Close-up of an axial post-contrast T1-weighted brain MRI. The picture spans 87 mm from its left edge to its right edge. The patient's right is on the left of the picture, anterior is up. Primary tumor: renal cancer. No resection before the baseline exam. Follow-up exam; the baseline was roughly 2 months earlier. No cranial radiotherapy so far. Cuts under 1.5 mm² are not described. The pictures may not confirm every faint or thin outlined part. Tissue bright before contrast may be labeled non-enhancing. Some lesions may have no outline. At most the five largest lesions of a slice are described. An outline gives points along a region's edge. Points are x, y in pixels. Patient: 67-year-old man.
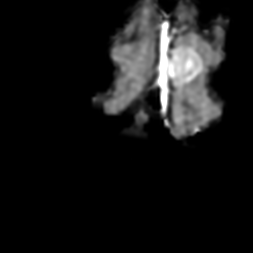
- In the left frontal lobe there is a metastasis, 15 × 13 mm. Location in the picture: outline 177,46 190,46 201,55 203,70 194,81 175,87 168,74 168,61 170,51.